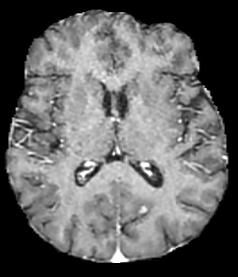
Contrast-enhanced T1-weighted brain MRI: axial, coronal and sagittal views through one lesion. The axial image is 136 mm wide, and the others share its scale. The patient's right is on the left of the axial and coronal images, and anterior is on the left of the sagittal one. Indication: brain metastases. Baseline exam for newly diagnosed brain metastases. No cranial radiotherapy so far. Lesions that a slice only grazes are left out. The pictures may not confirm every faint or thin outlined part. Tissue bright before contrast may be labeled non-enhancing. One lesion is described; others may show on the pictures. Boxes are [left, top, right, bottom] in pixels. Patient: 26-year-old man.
Axial: 6 × 5 mm, box [138, 205, 147, 213].
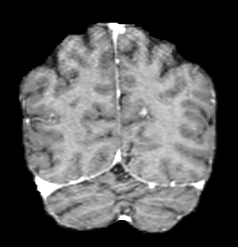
Coronal: 6 × 5 mm, box [138, 108, 147, 116].
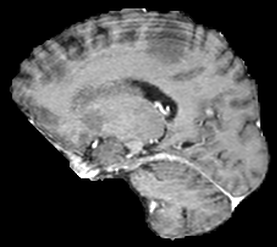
Sagittal: 6 × 5 mm, box [205, 108, 214, 116].
Findings: There is an enhancing metastasis in the left parietal lobe. Overall size: 6 × 5 mm axially, 5 mm craniocaudally; volume 0.06 mL.